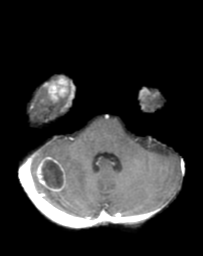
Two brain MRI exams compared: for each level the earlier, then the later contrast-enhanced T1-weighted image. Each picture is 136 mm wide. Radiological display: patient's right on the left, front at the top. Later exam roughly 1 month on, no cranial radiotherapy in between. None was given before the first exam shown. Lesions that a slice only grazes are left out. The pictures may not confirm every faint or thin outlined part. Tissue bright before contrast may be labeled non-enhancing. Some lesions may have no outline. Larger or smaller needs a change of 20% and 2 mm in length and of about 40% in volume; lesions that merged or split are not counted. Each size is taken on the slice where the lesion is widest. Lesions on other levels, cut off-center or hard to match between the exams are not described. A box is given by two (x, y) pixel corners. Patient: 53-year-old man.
Level 1, earlier: lesion in the right posterior fossa, 25 mm, box (37, 156)-(67, 192); lesion in the right side of the brainstem, 8 mm, faint, parts at box (85, 134)-(87, 139) and box (89, 134)-(93, 140).
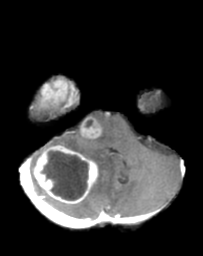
Level 1, later: the lesion in the right posterior fossa is larger: 44 mm, previously 25 mm (volume 3.9 to 22 mL), box (33, 145)-(99, 204); the lesion in the right side of the brainstem has grown from 8 to 17 mm, box (81, 116)-(103, 139).
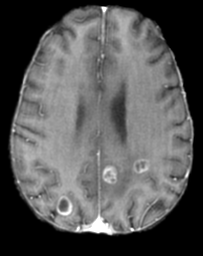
Level 2, earlier: lesion in the left frontoparietal region, 14 mm, box (102, 165)-(117, 184); lesion in the right parietal lobe, 15 mm, box (56, 195)-(73, 216); lesion in the left frontoparietal region, 15 mm, faint, box (133, 157)-(151, 173).
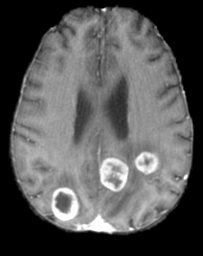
Level 2, later: the lesion in the left frontoparietal region has a volume of 5.3 mL, previously 0.82 mL, box (99, 156)-(130, 192); the lesion in the right parietal lobe has grown from 15 to 24 mm (volume 1.1 to 5.1 mL), box (51, 187)-(80, 222); the lesion in the left frontoparietal region is larger: 19 mm, previously 15 mm (volume 1.3 to 3.2 mL), box (135, 151)-(159, 175).
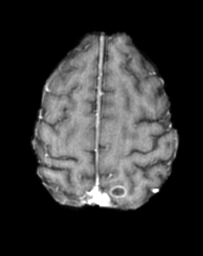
Level 3, earlier: lesion in the left frontoparietal region, 13 mm, box (109, 184)-(128, 198).
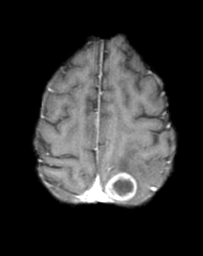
Level 3, later: the lesion in the left frontoparietal region is larger: 23 mm, previously 13 mm (volume 0.78 to 4.5 mL), box (106, 172)-(137, 201).
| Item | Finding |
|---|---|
| Changes | five larger |